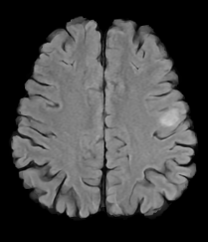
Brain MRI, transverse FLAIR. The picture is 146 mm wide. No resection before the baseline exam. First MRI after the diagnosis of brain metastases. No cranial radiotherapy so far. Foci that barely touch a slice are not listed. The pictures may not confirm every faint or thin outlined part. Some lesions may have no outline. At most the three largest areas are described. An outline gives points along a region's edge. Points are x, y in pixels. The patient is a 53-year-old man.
{"edema 1": "17 × 14 mm; outline 170,108 178,109 181,121 176,127 163,127 159,123 159,117"}